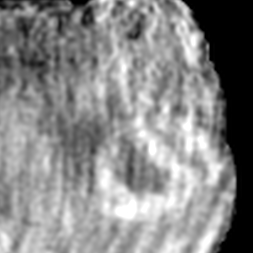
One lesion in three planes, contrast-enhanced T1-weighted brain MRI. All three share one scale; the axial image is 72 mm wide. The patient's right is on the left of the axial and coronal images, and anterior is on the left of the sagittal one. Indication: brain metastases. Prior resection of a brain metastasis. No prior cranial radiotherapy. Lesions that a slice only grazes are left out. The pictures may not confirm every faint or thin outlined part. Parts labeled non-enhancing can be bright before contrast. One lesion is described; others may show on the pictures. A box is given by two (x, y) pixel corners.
Axial: 45 × 36 mm, box (95, 67)-(217, 224).
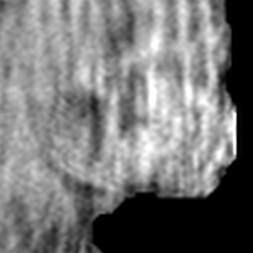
Coronal: 42 × 34 mm, box (83, 31)-(217, 160).
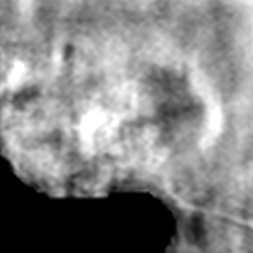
Sagittal: 47 × 40 mm in two parts, parts at box (73, 39)-(227, 160) and box (83, 145)-(97, 155).
Findings: The images show enhancing tissue at the cavity margin in the left cerebral hemisphere. It extends over 45 mm in the axial plane and 40 mm in height; volume 19 mL. The non-enhancing core makes up 26% of its volume.